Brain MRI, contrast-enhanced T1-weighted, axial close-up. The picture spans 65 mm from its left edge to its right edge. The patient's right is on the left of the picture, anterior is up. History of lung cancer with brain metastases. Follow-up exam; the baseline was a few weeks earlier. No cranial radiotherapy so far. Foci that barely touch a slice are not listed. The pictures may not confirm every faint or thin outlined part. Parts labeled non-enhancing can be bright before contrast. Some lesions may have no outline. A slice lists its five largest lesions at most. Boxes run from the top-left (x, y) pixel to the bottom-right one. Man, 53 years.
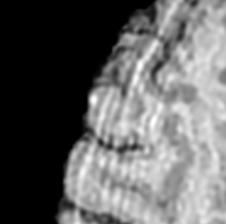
An enhancing metastasis, 5 mm, lies in the right frontal region. Location in the picture: box (90, 92) to (100, 109).